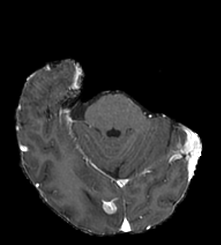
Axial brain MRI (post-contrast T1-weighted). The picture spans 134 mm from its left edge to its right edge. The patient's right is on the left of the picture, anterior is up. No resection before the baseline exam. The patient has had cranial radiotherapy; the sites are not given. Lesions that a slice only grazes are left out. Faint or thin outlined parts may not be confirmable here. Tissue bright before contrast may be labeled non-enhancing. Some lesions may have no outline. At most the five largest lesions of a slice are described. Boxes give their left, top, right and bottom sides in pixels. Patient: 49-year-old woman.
There is an enhancing nodule in the right occipital lobe, measuring 10 × 9 mm. Location in the picture: box left=102, top=201, right=118, bottom=215.